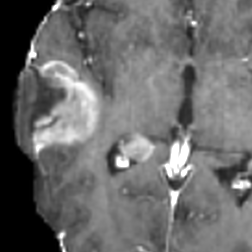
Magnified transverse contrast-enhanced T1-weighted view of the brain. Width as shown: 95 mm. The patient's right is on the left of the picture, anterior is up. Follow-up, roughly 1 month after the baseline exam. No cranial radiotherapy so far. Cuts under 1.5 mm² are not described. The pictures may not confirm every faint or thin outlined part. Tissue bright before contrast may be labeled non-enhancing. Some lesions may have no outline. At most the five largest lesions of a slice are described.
Findings: Postoperative cavity in the right cerebral hemisphere, 36 × 29 mm. An enhancing metastasis, 16 × 11 mm, lies in the right cerebral hemisphere.
Impression: Enhancing metastasis in the right cerebral hemisphere.